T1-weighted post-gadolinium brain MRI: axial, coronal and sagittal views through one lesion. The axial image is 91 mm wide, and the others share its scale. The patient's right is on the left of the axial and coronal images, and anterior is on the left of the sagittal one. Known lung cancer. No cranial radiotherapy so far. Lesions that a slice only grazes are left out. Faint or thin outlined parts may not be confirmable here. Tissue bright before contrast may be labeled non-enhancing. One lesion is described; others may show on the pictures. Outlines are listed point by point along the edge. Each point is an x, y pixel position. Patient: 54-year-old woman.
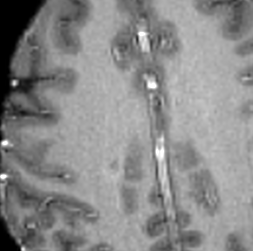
Axial: 9 × 8 mm, outline (113, 160) (118, 160) (123, 165) (123, 174) (119, 177) (116, 185) (111, 182) (105, 183) (103, 175) (103, 166) (110, 164).
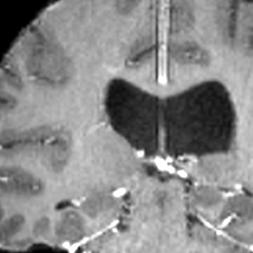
Coronal: 10 × 7 mm, outline (112, 58) (119, 59) (119, 62) (124, 66) (123, 71) (116, 78) (100, 78) (99, 75) (104, 69) (103, 63) (109, 62).
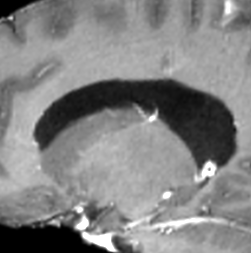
Sagittal: 10 × 7 mm, outline (164, 58) (177, 58) (184, 66) (174, 72) (171, 78) (161, 78) (160, 61).
- There is a metastasis in the right frontoparietal region.
- Overall size: 9 × 8 mm axially, 7 mm craniocaudally; volume 0.22 mL.
- The part labeled non-enhancing makes up 72% of its volume.